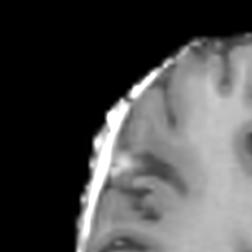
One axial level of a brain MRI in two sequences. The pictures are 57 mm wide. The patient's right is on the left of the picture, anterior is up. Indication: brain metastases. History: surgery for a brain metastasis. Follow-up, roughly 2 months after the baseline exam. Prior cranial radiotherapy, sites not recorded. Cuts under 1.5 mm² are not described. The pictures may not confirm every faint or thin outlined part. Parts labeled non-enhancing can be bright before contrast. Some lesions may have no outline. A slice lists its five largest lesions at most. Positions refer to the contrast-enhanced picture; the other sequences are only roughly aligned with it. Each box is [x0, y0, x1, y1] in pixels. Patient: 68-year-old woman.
Post-contrast T1-weighted image.
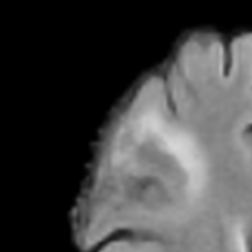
T2 FLAIR image.
Findings: Postoperative cavity in the right frontal lobe, 17 × 12 mm. T2/FLAIR-bright signal of 27 × 21 mm, edema or treatment change, borders it. Position: box [121, 145, 189, 198]. Enhancing tissue at the cavity margin in the right frontal lobe measures 7 × 5 mm. It lies within the bright signal around the cavity. Position: box [111, 154, 133, 178].
Impression: Enhancement along the surgical cavity in the right frontal lobe.